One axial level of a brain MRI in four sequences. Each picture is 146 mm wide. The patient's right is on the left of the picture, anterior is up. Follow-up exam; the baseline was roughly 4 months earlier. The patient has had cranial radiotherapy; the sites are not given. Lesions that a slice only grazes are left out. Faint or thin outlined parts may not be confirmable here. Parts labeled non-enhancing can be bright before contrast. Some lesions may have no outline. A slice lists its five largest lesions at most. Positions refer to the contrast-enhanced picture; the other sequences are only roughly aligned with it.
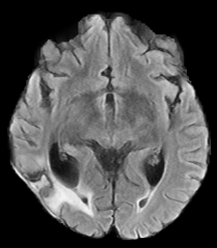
FLAIR image.
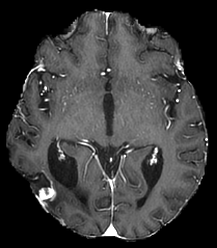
Post-contrast T1-weighted image.
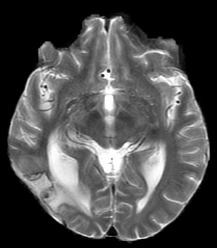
T2-weighted image.
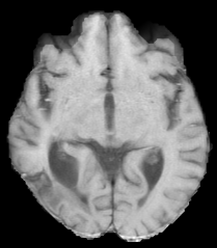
Pre-contrast T1-weighted image.
A resection cavity of 22 × 16 mm lies in the right cerebral hemisphere. T2/FLAIR-bright signal of 42 × 29 mm, edema or treatment change, borders it. There is enhancement along the surgical cavity in the right cerebral hemisphere, measuring 24 × 15 mm in three parts. It lies within the bright signal around the cavity.